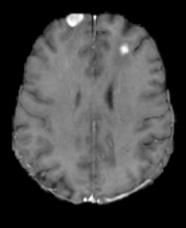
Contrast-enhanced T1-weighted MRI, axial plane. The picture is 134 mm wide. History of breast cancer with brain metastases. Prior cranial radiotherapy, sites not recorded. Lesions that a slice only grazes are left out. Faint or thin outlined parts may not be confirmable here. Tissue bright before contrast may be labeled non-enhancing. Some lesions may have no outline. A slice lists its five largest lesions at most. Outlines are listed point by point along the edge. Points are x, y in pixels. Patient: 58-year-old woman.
This slice shows two metastases. An enhancing metastasis, 14 × 11 mm, lies in the right frontal lobe. Location in the picture: outline 68,14 83,14 83,22 77,25 76,27 70,27 66,23 66,16. In the left frontal lobe there is a metastatic lesion, 10 × 8 mm. In the picture: outline 123,43 127,43 128,47 130,49 130,52 126,55 121,55 119,51 120,46.